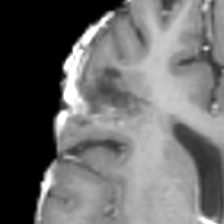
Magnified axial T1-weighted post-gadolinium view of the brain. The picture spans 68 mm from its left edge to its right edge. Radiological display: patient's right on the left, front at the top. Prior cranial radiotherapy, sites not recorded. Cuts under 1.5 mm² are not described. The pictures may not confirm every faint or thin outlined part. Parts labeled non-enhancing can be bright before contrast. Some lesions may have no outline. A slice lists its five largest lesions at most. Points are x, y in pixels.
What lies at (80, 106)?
Enhancing tissue at the cavity margin, 14 × 9 mm in two parts, lies in the right frontal lobe.